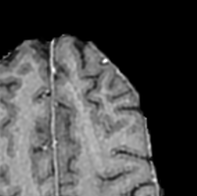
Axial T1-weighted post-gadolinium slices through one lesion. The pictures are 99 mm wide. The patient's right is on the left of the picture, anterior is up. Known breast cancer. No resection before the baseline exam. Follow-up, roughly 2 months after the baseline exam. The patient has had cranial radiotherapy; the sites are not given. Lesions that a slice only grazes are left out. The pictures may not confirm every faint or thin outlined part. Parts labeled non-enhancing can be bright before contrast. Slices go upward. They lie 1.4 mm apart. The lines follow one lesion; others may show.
Slice 1: the lesion has no outline here.
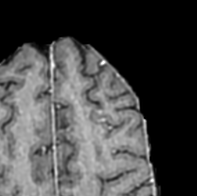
Slice 2: 6 × 2 mm in two parts.
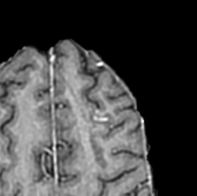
Slice 3: 8 × 6 mm.
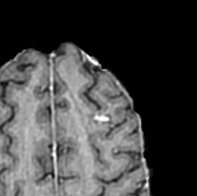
Slice 4: 8 × 5 mm.
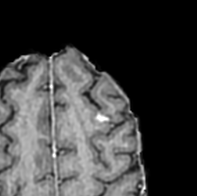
Slice 5: 7 × 5 mm.
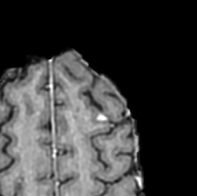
Slice 6: 6 × 4 mm.
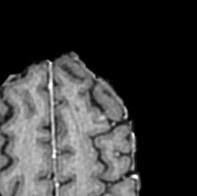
Slice 7: 5 mm.
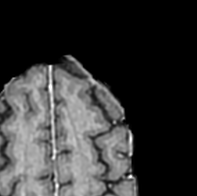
Slice 8: the lesion has no outline here.
Findings: The images show an enhancing nodule in the left frontal lobe. It measures 8 × 6 mm in the axial plane and 9 mm in total height, with a volume of 0.15 mL.